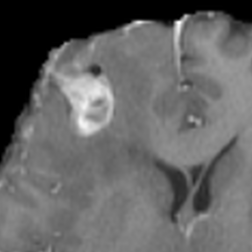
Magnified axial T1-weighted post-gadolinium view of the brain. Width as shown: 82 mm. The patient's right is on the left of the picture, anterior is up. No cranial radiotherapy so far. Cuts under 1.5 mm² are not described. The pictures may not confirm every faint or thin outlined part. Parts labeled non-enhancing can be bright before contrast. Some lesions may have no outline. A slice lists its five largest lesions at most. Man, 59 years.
{"cavity": "in the right frontal lobe, 31 × 18 mm"}